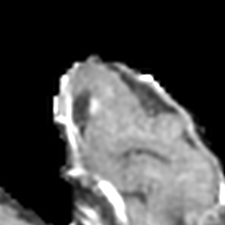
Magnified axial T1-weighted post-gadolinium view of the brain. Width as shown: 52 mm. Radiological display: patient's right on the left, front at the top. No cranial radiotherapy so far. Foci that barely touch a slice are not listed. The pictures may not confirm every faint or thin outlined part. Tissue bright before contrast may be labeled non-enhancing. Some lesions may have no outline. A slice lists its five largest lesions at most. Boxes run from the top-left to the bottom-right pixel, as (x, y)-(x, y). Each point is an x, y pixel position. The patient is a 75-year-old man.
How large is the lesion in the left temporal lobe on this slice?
About 3 mm.
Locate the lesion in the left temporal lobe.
Box (91, 99)-(99, 111).